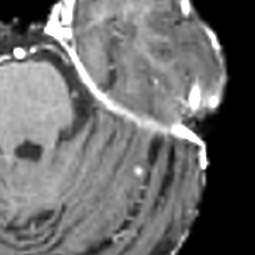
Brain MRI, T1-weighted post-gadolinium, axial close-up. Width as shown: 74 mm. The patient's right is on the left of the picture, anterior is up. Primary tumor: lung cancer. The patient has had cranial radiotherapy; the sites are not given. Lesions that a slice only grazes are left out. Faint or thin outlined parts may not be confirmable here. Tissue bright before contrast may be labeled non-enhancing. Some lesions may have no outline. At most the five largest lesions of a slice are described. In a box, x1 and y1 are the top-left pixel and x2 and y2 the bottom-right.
Near the tentorium on the left there is an enhancing nodule, 4 mm. Location in the picture: box x1=133 y1=165 x2=143 y2=177.